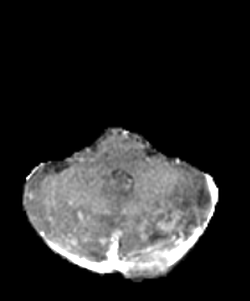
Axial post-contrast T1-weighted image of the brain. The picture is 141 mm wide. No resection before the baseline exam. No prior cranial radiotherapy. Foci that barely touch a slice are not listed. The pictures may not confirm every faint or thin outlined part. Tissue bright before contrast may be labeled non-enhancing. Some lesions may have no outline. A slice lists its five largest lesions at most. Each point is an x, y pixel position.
Findings: An enhancing metastasis in the right cerebellar hemisphere measures 5 × 3 mm. Position: (31, 194). An enhancing lesion in the right cerebellar hemisphere measures 6 × 5 mm. In the picture: (74, 241). An enhancing metastasis, 6 × 5 mm, lies in the right medial cerebellum. Position: (103, 240). An enhancing lesion, 11 × 7 mm, lies in the left cerebellar hemisphere. Position: (143, 235). An enhancing metastasis, 32 × 14 mm in two parts, lies in the left cerebellar hemisphere. Location in the picture: parts at (158, 211) and (194, 210).
Impression: Multiple brain metastases.